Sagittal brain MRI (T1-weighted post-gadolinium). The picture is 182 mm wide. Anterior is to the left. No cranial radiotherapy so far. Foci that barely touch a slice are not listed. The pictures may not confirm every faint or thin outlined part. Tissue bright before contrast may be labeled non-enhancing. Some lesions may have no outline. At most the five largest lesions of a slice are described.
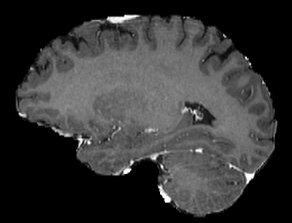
- Over the right frontal region there is a thin, surface-based enhancing metastasis, 21 mm long and up to 5 mm thick.